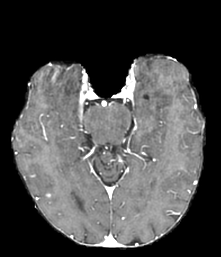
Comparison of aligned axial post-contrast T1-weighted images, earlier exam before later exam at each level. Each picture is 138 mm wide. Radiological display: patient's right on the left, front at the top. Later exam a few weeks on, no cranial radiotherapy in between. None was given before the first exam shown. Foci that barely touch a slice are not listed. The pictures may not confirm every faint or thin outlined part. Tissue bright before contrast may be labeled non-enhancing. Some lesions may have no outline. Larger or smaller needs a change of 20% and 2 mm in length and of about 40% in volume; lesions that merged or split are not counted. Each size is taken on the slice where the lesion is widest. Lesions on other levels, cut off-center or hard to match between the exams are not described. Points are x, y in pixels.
Level 1, earlier: lesion in the right temporo-occipital region, 4 mm, (48, 195).
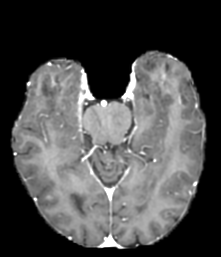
Level 1, later: the lesion in the right temporo-occipital region measures 4 mm against 4 mm before (volume 0.02 to 0.03 mL), (47, 197).
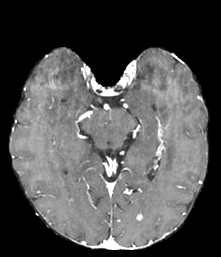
Level 2, earlier: lesion in the left parieto-occipital region, 5 mm, (139, 217).
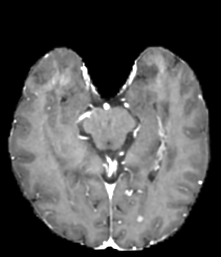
Level 2, later: the lesion in the left parieto-occipital region measures about the same, 5 mm, (139, 219).
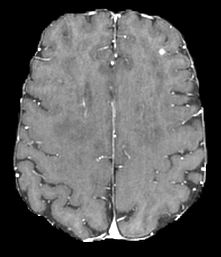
Level 3, earlier: lesion in the left frontal lobe, 6 mm, (161, 52).
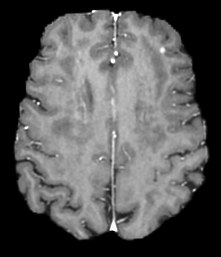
Level 3, later: the lesion in the left frontal lobe measures 5 mm, previously 6 mm (volume 0.06 to 0.05 mL), (162, 50).
- Among the lesions described: one stable.